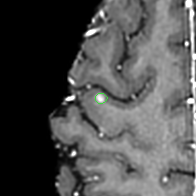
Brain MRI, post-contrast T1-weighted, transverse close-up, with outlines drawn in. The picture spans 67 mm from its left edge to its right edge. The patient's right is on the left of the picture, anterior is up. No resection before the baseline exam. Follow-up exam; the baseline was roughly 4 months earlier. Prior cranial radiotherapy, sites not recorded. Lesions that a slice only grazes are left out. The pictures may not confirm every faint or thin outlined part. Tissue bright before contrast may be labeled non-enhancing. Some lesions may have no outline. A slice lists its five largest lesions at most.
Green: tumor.
There is an enhancing nodule in the right frontal lobe, measuring 4 mm.